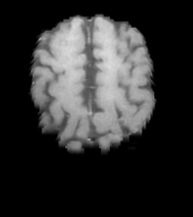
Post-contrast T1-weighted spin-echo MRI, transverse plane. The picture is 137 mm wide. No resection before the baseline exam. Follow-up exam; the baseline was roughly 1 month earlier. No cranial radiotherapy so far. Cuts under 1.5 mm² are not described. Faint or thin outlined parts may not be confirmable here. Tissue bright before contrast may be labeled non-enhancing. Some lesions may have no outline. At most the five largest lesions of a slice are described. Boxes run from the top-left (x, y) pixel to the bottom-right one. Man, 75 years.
A faint lesion, 8 × 7 mm, lies in the left frontal lobe. Position: box (118, 118) to (127, 128).